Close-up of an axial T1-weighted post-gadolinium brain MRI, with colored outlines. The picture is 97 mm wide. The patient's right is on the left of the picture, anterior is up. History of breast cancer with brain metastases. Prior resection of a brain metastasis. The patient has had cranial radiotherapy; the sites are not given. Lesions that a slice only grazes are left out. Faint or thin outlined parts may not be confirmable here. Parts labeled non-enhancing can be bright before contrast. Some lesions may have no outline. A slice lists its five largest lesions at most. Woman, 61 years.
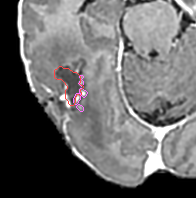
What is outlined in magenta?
There is enhancement along the surgical cavity in the right temporal lobe, measuring 17 × 7 mm in five parts.
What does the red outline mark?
There is a surgical cavity in the right temporal lobe, 20 × 12 mm on this slice.